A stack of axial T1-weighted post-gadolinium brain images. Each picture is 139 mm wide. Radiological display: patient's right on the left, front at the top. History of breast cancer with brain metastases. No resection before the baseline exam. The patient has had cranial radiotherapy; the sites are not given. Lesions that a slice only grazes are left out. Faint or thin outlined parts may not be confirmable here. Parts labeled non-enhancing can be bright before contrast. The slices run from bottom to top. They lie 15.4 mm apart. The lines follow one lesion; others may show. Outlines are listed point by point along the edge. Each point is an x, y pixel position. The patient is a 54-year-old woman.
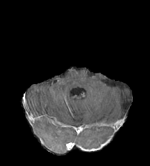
Slice 1: the lesion has no outline here.
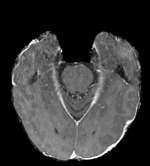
Slice 2: 41 mm from end to end in three parts, parts at outline 17,64 17,67 15,67 16,65 and outline 35,38 39,38 39,43 38,42 35,45 32,45 30,48 25,52 21,57 19,57 20,53 26,48 29,43 and outline 42,32 45,35 41,36.
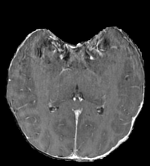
Slice 3: 121 mm from end to end in four parts, largest parts at (22, 44) and outline 41,29 44,29 43,31 41,31 and outline 50,154 55,155 56,157 56,156 59,156 59,158 54,158 53,156 50,156.
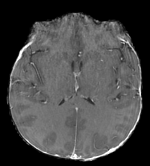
Slice 4: 119 mm from end to end in three parts, parts at outline 37,32 38,34 36,41 31,45 30,47 27,48 25,52 22,53 22,58 19,61 17,66 15,68 14,75 12,77 11,80 9,97 9,85 10,84 11,70 13,68 14,63 17,59 20,50 27,44 27,42 30,42 31,41 31,38 and (11, 112) and (18, 129).
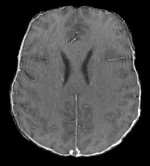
Slice 5: 136 mm from end to end in three parts, parts at (12, 102) and outline 46,11 45,14 42,16 40,16 38,19 36,19 31,25 30,30 27,34 26,41 22,50 21,62 20,63 20,71 19,73 17,73 17,65 18,64 18,59 17,56 19,54 20,46 23,40 24,35 29,27 29,23 31,20 and (63, 155).
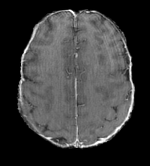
Slice 6: 128 mm from end to end in two parts, parts at outline 60,10 67,10 62,11 53,15 38,27 36,35 27,50 24,59 22,79 22,99 24,103 17,105 17,99 19,97 19,91 17,90 19,87 18,86 21,76 21,57 32,36 34,26 47,15 and outline 30,123 33,123 34,125 38,127 38,129 42,134 48,137 49,139 51,140 54,140 56,143 62,144 63,145 63,148 61,147 58,147 56,146 48,140 38,135 38,133 36,132 35,130 34,130 33,127 31,125 30,125.
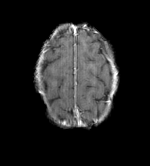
Slice 7: 90 mm from end to end in three parts, parts at outline 48,42 48,47 45,50 44,55 45,61 42,65 43,76 42,82 44,85 43,87 46,92 47,99 52,110 51,114 48,112 48,108 47,105 45,104 43,96 39,93 38,87 39,85 36,77 37,75 36,67 38,65 39,58 43,53 42,52 44,48 43,46 and outline 59,26 63,26 63,29 56,34 55,33 55,34 55,38 49,42 50,40 50,38 52,37 53,34 55,32 54,32 56,29 57,29 and (59, 119).
{"lesion": "sheet-like enhancing lesion over the right cerebral hemisphere", "size": "136 mm in the axial plane and 93 mm in height, 21 mL"}